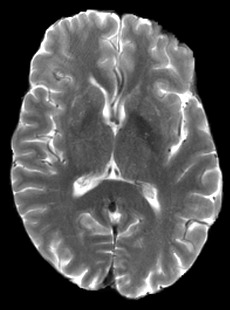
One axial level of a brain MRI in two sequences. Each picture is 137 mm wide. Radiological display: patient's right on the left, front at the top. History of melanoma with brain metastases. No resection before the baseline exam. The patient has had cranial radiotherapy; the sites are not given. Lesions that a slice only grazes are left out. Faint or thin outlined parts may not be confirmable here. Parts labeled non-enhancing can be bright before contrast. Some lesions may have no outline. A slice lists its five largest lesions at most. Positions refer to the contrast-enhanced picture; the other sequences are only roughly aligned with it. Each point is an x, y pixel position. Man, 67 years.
T2-weighted image.
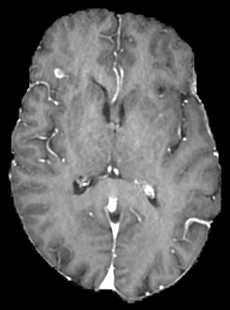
Contrast-enhanced T1-weighted image.
An enhancing lesion, 8 × 7 mm, lies in the right frontal lobe. It has a part labeled non-enhancing. Surrounding edema measures 15 × 14 mm on this slice. Position: (58, 72).